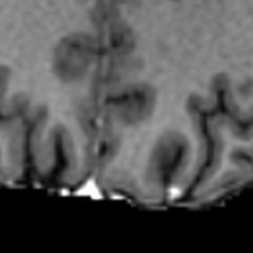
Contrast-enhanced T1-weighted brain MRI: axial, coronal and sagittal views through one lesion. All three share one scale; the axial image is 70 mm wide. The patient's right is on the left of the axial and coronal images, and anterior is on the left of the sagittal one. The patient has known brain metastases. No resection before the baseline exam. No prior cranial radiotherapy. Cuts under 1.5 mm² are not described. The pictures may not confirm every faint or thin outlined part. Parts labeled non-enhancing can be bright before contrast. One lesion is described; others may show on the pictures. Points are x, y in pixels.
Axial: 5 mm, (175, 191).
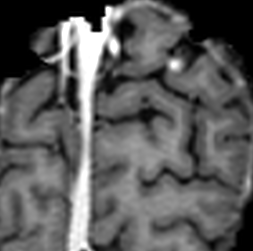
Coronal: 5 mm, (175, 63).
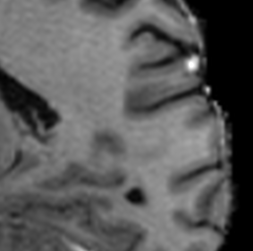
Sagittal: 5 × 5 mm, (192, 64).
There is an enhancing metastasis in the left parieto-occipital region. Overall size: 5 mm axially, 5 mm craniocaudally; volume 0.04 mL.